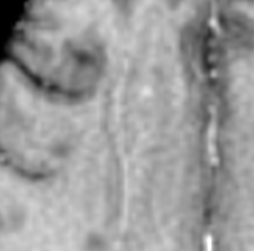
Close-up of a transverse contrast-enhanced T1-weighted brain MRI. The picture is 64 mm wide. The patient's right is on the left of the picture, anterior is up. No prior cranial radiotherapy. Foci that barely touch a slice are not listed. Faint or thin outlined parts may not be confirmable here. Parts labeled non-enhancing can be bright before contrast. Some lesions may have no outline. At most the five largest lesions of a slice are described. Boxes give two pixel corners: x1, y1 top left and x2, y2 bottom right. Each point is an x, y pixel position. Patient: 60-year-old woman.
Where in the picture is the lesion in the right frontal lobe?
Box x1=139 y1=85 x2=153 y2=97.
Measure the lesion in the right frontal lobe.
About 4 mm.